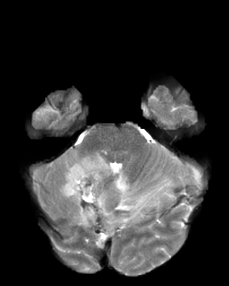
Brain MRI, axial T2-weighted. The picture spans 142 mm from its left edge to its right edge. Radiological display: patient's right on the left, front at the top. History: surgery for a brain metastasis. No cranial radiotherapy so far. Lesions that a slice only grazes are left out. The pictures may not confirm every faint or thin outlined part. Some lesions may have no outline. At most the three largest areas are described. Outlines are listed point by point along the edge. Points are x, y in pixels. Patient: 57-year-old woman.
The surgical cavity in the medial cerebellum, mostly on the right is bordered by 56 × 41 mm of bright signal, edema or treatment change. Extent of the bright signal: outline (86, 150) (99, 153) (98, 159) (103, 166) (105, 161) (113, 164) (110, 177) (114, 184) (116, 183) (118, 176) (127, 178) (130, 189) (125, 196) (134, 205) (150, 192) (155, 193) (154, 202) (142, 209) (130, 221) (109, 224) (104, 218) (105, 191) (101, 183) (102, 176) (94, 169) (91, 173) (86, 172) (77, 184) (80, 201) (84, 209) (81, 210) (72, 196) (67, 193) (67, 177), with a gap at outline (114, 194) (116, 194) (116, 196) (118, 198) (122, 198) (121, 200) (119, 200) (117, 202) (115, 202) (111, 206) (109, 206) (109, 200) (108, 199) (108, 195) (113, 195).